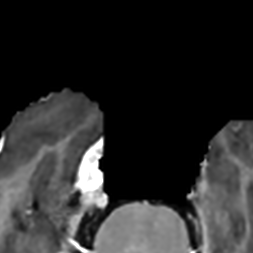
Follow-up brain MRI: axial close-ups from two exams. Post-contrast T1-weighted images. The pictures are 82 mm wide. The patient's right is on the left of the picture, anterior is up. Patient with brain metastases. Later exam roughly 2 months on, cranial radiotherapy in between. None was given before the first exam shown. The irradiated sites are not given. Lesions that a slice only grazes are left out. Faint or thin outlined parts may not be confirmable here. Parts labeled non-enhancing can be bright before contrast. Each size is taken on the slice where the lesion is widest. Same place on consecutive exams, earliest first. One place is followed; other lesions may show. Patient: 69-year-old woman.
First exam: 23 mm across, 0.81 mL.
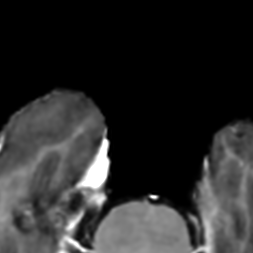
Second exam: 22 mm across, 0.72 mL.
{"lesion": "plaque-like enhancing deposit over the right temporal region", "second exam": "measures 22 mm against 23 mm before (volume 0.81 to 0.72 mL)"}